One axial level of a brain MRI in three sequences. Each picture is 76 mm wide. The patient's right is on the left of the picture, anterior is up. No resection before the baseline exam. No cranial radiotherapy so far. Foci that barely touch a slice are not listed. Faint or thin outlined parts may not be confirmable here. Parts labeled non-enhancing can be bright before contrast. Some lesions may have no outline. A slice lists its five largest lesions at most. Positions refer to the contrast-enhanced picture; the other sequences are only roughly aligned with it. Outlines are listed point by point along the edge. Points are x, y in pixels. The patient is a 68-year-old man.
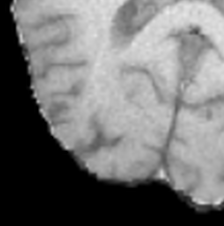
Pre-contrast T1-weighted image.
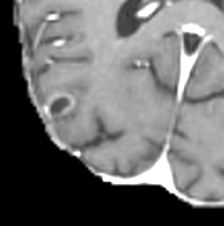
Contrast-enhanced T1-weighted image.
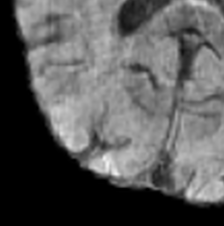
FLAIR image.
In the right parieto-occipital region there is a lesion, 11 × 8 mm. Bright T2/FLAIR signal (edema) of 8 × 3 mm is outlined beside it. In the picture: outline (55, 92) (66, 92) (76, 101) (76, 107) (67, 115) (50, 115) (45, 110) (45, 104).